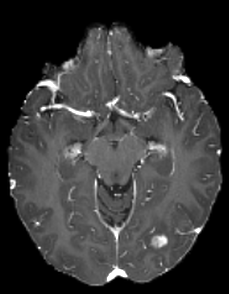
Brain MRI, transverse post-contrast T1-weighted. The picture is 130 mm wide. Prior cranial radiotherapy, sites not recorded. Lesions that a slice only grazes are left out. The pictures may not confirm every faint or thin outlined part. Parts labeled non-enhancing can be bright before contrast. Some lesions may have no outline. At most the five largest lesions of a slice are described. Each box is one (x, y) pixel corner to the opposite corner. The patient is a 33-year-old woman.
Two metastases lie at this level. There is an enhancing nodule at the surface of the right temporal lobe, measuring 7 × 5 mm. Its center does not enhance. In the picture: box (10, 178) to (16, 189). A metastasis near the tentorium on the left measures 12 × 8 mm. Position: box (149, 235) to (169, 249).